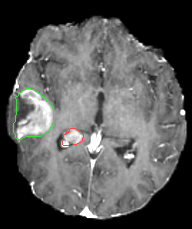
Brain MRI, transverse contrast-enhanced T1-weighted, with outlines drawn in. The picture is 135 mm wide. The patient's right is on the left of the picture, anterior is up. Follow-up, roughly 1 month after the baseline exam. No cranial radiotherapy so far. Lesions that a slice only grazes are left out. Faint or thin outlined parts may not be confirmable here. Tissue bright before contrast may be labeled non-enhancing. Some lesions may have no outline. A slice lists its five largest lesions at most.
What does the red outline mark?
In the right cerebral hemisphere there is a metastasis, 16 × 12 mm.
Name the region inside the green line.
There is a surgical cavity in the right cerebral hemisphere, 36 × 30 mm on this slice.